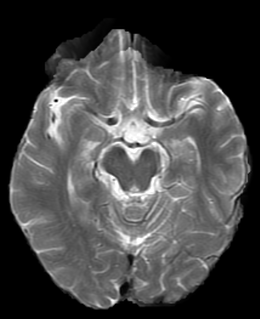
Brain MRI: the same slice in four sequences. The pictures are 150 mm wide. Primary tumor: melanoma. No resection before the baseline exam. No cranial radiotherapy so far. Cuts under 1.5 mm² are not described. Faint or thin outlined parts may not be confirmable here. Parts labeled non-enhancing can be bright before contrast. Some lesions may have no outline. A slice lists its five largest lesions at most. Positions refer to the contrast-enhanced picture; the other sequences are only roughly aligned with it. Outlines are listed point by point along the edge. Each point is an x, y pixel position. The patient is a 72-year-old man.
T2-weighted image.
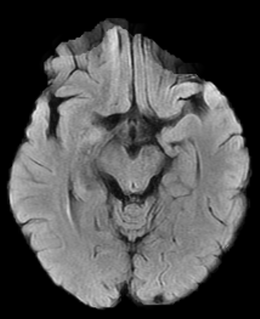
FLAIR image.
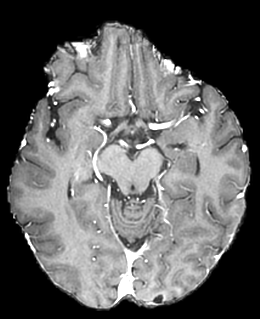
Contrast-enhanced T1-weighted image.
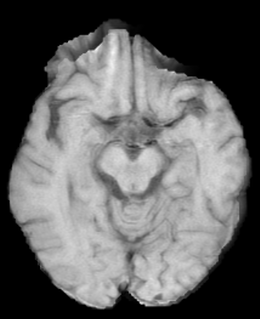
Pre-contrast T1-weighted image.
- There is an enhancing lesion in the left occipital lobe, measuring 8 × 6 mm. Position: outline 160,291 165,294 166,301 163,301 163,298 164,298 160,295 155,299 152,299 153,294 157,294.